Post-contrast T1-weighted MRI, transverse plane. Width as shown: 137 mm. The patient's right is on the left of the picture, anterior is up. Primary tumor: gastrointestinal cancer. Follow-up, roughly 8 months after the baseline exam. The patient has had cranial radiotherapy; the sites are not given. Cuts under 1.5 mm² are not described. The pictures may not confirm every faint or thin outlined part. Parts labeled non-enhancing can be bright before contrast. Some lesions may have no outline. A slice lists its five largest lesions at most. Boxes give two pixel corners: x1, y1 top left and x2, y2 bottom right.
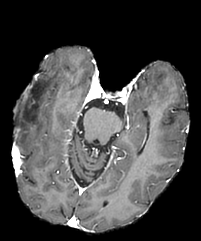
- Postoperative cavity in the right temporal lobe, 32 × 12 mm. Position: box x1=23 y1=80 x2=44 y2=127.